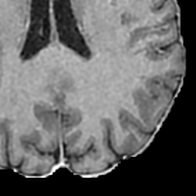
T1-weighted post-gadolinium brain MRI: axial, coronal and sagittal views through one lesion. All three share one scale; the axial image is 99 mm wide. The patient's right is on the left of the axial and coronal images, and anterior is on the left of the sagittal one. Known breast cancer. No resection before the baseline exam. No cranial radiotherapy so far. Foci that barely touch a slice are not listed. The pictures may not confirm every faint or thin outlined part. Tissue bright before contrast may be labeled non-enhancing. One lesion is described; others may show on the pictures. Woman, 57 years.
Axial: 71 mm from end to end in four parts.
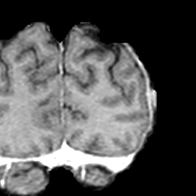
Coronal: 42 mm from end to end in two parts.
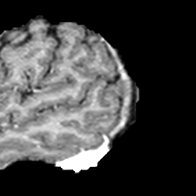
Sagittal: 48 mm long and up to 5 mm thick.
Findings: There is a thin, surface-based enhancing metastasis over the left cerebral hemisphere. It extends over 71 mm in the axial plane and 53 mm in height; volume 2.8 mL.